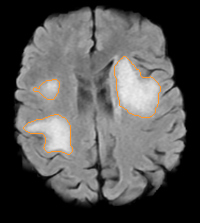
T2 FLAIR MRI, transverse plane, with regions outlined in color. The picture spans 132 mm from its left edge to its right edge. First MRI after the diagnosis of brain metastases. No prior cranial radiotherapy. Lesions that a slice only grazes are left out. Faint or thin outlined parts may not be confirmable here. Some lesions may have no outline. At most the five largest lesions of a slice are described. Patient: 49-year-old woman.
Orange: FLAIR-bright signal (edema).